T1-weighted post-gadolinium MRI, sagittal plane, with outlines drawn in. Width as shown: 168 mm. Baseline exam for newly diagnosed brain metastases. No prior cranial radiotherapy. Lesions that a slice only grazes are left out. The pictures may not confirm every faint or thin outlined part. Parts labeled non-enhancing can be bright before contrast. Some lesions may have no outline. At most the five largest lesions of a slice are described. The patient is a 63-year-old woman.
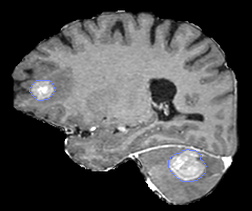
Blue: tumor.
Two metastases lie at this level. There is a metastasis in the right frontal lobe, measuring 17 × 13 mm. An enhancing metastasis, 25 × 22 mm, lies in the right cerebellar hemisphere.